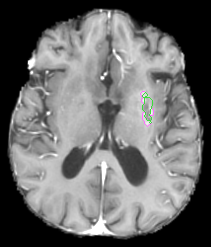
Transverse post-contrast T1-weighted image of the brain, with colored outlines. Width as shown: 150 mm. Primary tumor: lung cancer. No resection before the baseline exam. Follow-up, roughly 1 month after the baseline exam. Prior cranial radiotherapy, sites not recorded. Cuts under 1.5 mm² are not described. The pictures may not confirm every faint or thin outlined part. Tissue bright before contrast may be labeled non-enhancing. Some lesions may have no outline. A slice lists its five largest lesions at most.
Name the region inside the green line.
The part labeled non-enhancing, 16 × 8 mm.
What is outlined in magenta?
A metastasis, 24 × 9 mm, lies in the left deep gray matter. It has a part labeled non-enhancing.